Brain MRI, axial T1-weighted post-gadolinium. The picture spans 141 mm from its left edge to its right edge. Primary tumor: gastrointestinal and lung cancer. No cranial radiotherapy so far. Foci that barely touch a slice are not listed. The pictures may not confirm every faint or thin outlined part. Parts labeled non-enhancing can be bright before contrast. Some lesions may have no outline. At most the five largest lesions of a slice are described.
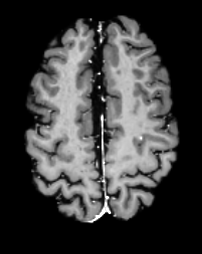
Findings: There is an enhancing lesion in the left frontal lobe, measuring 3 mm.
Impression: Enhancing lesion in the left frontal lobe.